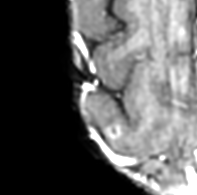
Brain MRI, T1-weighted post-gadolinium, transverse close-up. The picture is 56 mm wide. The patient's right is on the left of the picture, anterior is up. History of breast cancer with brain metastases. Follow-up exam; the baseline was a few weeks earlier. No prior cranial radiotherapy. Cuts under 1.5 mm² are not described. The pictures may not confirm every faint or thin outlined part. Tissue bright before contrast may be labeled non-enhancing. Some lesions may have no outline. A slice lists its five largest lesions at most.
There is an enhancing nodule in the right frontoparietal region, measuring 6 × 5 mm.